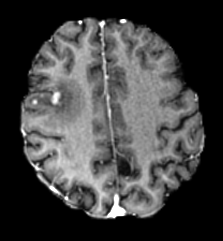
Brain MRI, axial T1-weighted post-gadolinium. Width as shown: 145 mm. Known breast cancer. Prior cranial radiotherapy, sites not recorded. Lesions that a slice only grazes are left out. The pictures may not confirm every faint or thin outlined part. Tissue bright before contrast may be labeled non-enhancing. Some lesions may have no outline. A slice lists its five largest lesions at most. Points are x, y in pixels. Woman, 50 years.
Three metastases lie at this level. There is an enhancing metastasis in the right frontal lobe, measuring 5 × 5 mm. Location in the picture: (34, 101). A faint lesion in the right frontal lobe measures 4 mm. Location in the picture: (42, 95). An enhancing metastasis in the right frontal lobe measures 11 × 9 mm. Position: (56, 96).